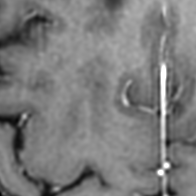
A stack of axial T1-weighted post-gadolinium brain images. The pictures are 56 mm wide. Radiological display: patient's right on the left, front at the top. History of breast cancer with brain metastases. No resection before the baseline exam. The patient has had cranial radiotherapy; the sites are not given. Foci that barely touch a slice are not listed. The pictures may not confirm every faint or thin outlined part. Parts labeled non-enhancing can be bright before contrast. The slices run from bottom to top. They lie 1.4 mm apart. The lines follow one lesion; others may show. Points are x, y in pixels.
Slice 1: the lesion has no outline here.
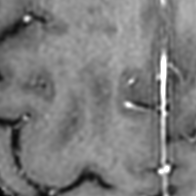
Slice 2: 2 mm, faint, (105, 91).
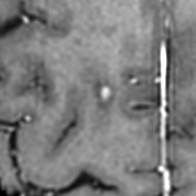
Slice 3: 5 mm, (105, 92).
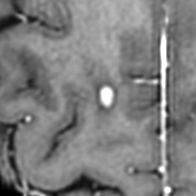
Slice 4: 7 × 6 mm, (106, 94).
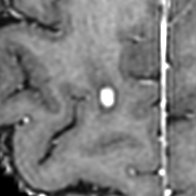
Slice 5: 7 × 6 mm, (107, 96).
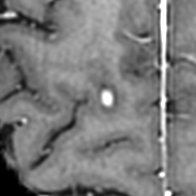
Slice 6: 6 × 5 mm, (106, 97).
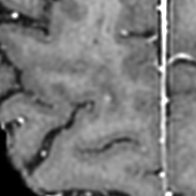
Slice 7: 2 mm, faint, (108, 98).
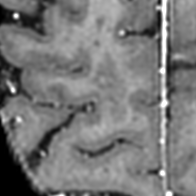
Slice 8: the lesion has no outline here.
{"lesion": "enhancing lesion in the right frontal lobe", "size": "7 × 6 mm axial, 8 mm high, 0.12 mL"}